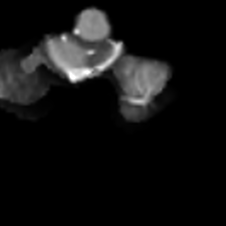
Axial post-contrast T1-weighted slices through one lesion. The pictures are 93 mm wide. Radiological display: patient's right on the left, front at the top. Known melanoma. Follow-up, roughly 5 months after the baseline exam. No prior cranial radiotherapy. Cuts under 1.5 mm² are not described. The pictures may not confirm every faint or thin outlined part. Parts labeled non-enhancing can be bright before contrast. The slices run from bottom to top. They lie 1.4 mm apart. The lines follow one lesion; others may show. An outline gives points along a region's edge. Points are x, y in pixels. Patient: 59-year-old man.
Slice 1: the lesion has no outline here.
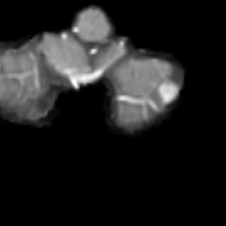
Slice 2: 8 × 7 mm, outline (163, 83) (173, 85) (177, 89) (170, 101) (162, 100) (160, 95) (160, 86).
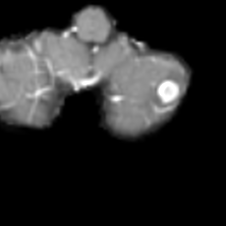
Slice 3: 10 × 10 mm, outline (164, 81) (179, 84) (179, 95) (172, 102) (162, 102) (157, 95) (157, 85).
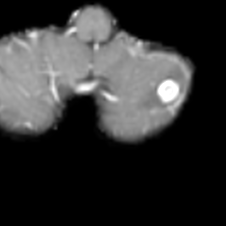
Slice 4: 10 × 10 mm, outline (168, 78) (179, 84) (179, 95) (172, 102) (162, 102) (157, 95) (157, 85).
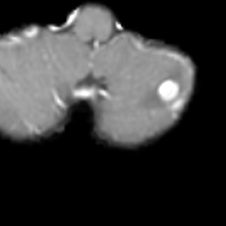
Slice 5: 14 × 10 mm, outline (168, 78) (179, 84) (179, 95) (175, 99) (183, 101) (176, 111) (172, 110) (170, 102) (160, 100) (160, 97) (157, 95) (160, 84).
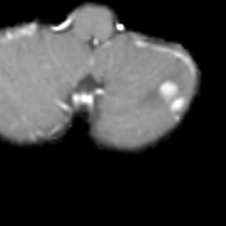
Slice 6: 14 × 8 mm, outline (165, 81) (176, 83) (178, 93) (174, 97) (185, 100) (184, 107) (176, 113) (169, 110) (173, 100) (165, 99) (160, 93) (160, 86).
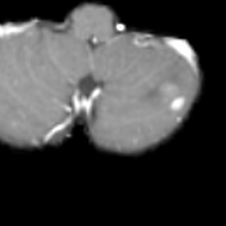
Slice 7: 12 × 8 mm in two parts, parts at outline (164, 85) (173, 85) (173, 92) (171, 94) (165, 94) (162, 90) and outline (181, 95) (186, 99) (184, 107) (178, 112) (170, 111) (169, 102).
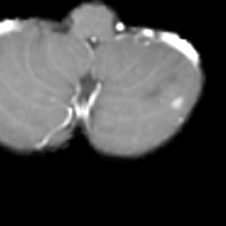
Slice 8: 6 × 5 mm, outline (179, 97) (184, 99) (184, 105) (178, 111) (173, 111) (172, 110) (172, 101).
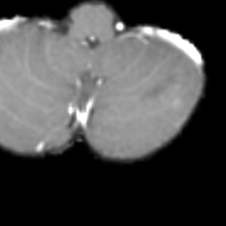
Slice 9: the lesion has no outline here.
- There is an enhancing lesion in the left cerebellar hemisphere.
- Overall size: 14 × 10 mm axially, 10 mm craniocaudally; volume 0.56 mL.